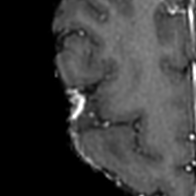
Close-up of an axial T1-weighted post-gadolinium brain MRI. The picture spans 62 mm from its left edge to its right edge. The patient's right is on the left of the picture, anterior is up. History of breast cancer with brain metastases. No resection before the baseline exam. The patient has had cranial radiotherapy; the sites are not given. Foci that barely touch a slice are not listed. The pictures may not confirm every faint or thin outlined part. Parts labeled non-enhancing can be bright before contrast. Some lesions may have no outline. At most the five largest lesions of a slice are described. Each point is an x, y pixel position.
- There is an enhancing metastasis in the right frontal lobe, measuring 11 × 7 mm. Its center does not enhance. In the picture: (74, 103).